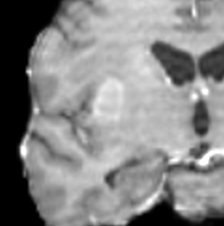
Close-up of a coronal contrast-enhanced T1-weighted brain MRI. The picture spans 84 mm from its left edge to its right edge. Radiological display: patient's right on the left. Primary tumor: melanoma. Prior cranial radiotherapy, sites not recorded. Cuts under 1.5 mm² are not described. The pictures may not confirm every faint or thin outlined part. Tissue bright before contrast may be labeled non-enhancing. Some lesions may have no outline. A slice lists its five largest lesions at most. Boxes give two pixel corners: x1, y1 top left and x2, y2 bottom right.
{"lesion 1": "metastatic lesion in the right cerebral hemisphere, 18 × 13 mm, with a part labeled non-enhancing; box x1=93 y1=78 x2=125 y2=124"}